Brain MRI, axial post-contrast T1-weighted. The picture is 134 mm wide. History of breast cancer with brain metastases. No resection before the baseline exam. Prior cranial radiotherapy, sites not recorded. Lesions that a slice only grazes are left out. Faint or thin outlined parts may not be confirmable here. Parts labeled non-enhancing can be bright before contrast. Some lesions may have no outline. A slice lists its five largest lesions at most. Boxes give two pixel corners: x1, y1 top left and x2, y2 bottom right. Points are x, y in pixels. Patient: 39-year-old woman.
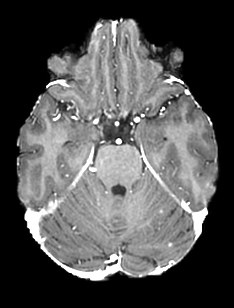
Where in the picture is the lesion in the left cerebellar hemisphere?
Box x1=159 y1=210 x2=163 y2=213.
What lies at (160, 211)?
An enhancing metastasis in the left cerebellar hemisphere measures 2 mm.
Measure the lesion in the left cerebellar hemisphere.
About 2 mm.